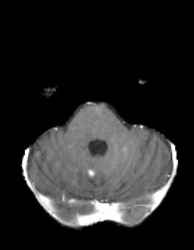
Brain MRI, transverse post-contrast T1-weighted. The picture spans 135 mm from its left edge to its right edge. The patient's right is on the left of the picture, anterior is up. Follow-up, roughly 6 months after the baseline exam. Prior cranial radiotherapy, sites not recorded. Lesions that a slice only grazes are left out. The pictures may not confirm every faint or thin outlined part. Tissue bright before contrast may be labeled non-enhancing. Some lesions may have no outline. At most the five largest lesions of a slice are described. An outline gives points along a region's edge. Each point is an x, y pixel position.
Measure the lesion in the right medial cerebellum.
About 8 × 6 mm.
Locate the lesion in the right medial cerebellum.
Outline 88,170 94,170 96,172 96,176 94,178 89,178 86,172.